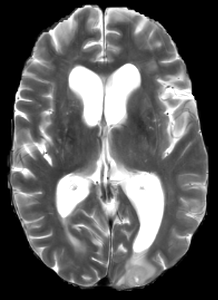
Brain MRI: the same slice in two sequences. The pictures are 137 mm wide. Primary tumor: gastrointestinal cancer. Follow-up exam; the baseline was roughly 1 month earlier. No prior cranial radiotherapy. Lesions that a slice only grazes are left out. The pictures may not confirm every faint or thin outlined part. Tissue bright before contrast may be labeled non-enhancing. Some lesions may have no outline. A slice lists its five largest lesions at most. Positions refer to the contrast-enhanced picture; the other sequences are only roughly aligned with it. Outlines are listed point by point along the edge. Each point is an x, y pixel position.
T2-weighted image.
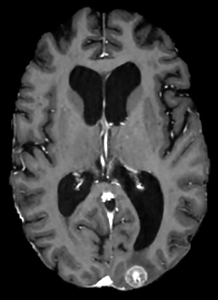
Post-contrast T1-weighted image.
Findings: There is a metastatic lesion in the left occipital lobe, measuring 16 × 15 mm. T2/FLAIR-bright signal around it, in keeping with edema, spans 31 × 22 mm. Location in the picture: outline (135, 264) (142, 266) (148, 272) (146, 283) (138, 289) (133, 289) (125, 282) (126, 270).
Impression: Metastasis in the left occipital lobe.